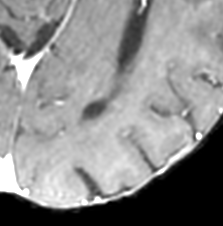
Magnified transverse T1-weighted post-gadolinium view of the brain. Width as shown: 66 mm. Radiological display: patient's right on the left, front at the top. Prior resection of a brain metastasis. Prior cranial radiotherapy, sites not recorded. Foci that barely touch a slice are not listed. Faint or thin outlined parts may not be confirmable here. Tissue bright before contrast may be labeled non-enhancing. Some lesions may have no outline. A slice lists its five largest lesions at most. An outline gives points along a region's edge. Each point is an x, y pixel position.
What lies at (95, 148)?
In the left parieto-occipital region there is a metastatic lesion, 6 × 6 mm. It has a part labeled non-enhancing.
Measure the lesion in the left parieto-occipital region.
About 6 × 6 mm.